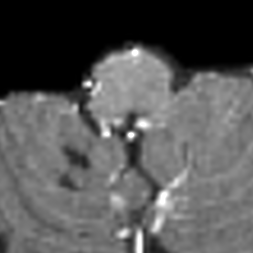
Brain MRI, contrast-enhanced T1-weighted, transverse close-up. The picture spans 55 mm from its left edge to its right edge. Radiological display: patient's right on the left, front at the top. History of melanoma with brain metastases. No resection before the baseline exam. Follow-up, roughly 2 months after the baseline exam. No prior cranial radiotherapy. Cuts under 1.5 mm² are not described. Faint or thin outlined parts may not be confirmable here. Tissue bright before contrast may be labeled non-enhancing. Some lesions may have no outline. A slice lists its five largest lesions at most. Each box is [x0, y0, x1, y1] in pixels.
{"lesion 1": "metastasis in the right cerebellar hemisphere, 2 mm; box [31, 95, 40, 101]", "lesion 2": "enhancing metastasis in the right posterior fossa, 3 mm; box [91, 82, 101, 93]", "lesion 3": "sheet-like enhancing lesion over the brainstem, 9 × 3 mm, faint; box [111, 50, 152, 60]", "lesion 4": "enhancing metastasis in the posterior fossa, near the midline, 3 mm; box [136, 117, 150, 127]", "lesion 5": "metastasis in the cerebellum near the midline, 3 mm; box [155, 216, 165, 230]"}